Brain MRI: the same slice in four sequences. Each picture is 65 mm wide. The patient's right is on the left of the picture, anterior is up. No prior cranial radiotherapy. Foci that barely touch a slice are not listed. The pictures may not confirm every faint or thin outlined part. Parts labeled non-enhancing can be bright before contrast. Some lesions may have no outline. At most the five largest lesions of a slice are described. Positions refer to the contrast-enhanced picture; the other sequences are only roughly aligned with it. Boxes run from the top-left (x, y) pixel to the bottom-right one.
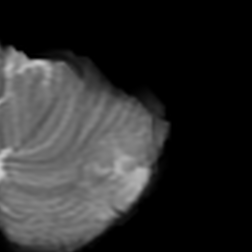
T2-weighted image.
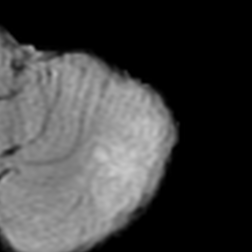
FLAIR image.
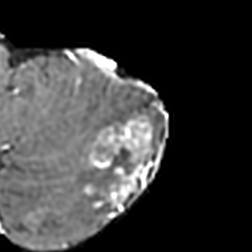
T1-weighted post-gadolinium image.
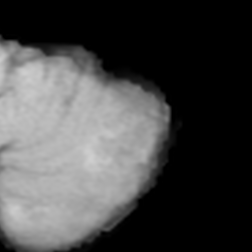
Unenhanced T1-weighted image.
There is a lesion in the left cerebellar hemisphere, measuring 2 mm. It barely stands out from the surrounding brain here. Position: box (28, 215) to (35, 220). An enhancing metastasis, 28 × 18 mm, lies in the left cerebellar hemisphere. Its center does not enhance. Edema of 5 × 3 mm is outlined next to it on this slice. In the picture: box (81, 114) to (155, 210).